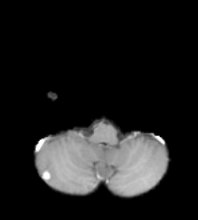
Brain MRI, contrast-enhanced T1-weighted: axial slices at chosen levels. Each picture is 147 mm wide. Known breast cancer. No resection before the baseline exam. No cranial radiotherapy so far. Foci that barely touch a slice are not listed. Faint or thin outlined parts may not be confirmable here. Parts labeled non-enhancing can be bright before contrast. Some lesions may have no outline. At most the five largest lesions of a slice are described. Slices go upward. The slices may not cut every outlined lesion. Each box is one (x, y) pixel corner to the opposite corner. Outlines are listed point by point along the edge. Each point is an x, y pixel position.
Slice 1: Enhancing lesion in the right cerebellar hemisphere, 8 × 7 mm, (46, 175).
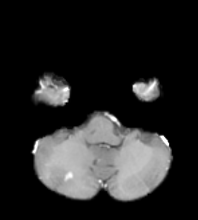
Slice 2: Enhancing lesion in the right cerebellar hemisphere, 9 × 6 mm, (69, 175); faint lesion in the right cerebellar hemisphere, 6 × 3 mm in two parts, parts at (83, 186) and (83, 181).
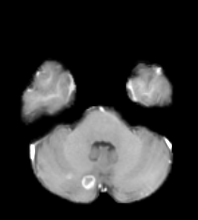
Slice 3: Faint lesion in the right cerebellar hemisphere, 2 mm, (69, 176); metastasis in the right cerebellar hemisphere, 12 × 11 mm, (88, 181); faint lesion in the left cerebellar hemisphere, 3 mm, (142, 193).
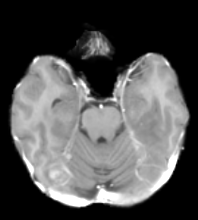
Slice 4: Lesion in the right temporo-occipital region, 16 × 11 mm, (58, 176); enhancing lesion near the tentorium on the right, 5 mm, (69, 156); lesion near the tentorium on the left, 4 mm, (119, 204); poorly enhancing lesion near the tentorium on the left, 3 mm, (136, 147).
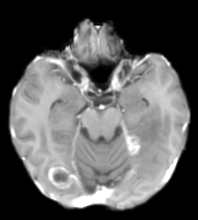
Slice 5: Ring-enhancing metastasis in the right temporo-occipital region, 20 × 17 mm, (61, 177); poorly enhancing lesion near the tentorium on the left, 7 × 6 mm, (120, 205); metastasis near the tentorium on the left, 15 × 12 mm, (133, 146).
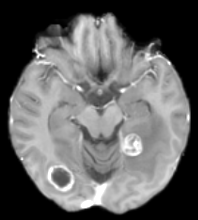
Slice 6: Centrally non-enhancing metastasis in the right temporo-occipital region, 24 × 18 mm, (59, 176); metastatic lesion near the tentorium on the left, 18 × 18 mm, (132, 145).
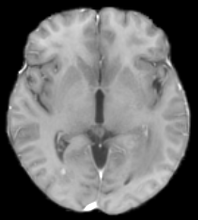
Slice 7: Lesion in the right parieto-occipital region, 6 × 6 mm, (63, 170); poorly enhancing lesion near the tentorium on the left, 6 × 5 mm, (132, 141).
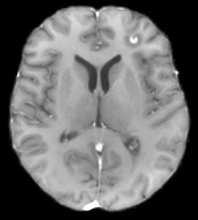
Slice 8: Enhancing nodule in the left frontal lobe, 8 × 8 mm, (133, 39).
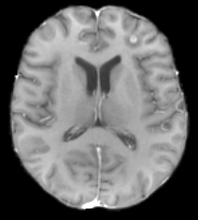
Slice 9: Lesion in the right frontal lobe, 6 × 2 mm, (79, 42); enhancing nodule in the left frontal lobe, 6 × 6 mm, (133, 39).
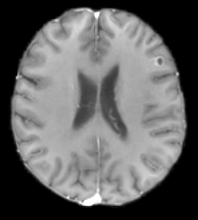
Slice 10: Lesion in the left frontal lobe, 13 × 10 mm, (159, 61).
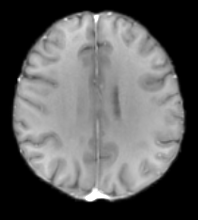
Slice 11: Poorly enhancing lesion near the midline, 4 mm, (101, 85); lesion in the left frontal lobe, 5 mm, (158, 61); lesion in the left parietal lobe, 3 mm, (159, 154).
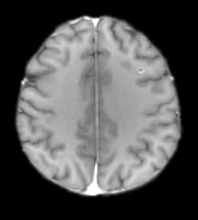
Slice 12: Poorly enhancing lesion in the left frontal lobe, 7 × 7 mm, (139, 70).
- Outlined metastases on these slices: 15.
- The largest by volume lies in the right temporo-occipital region and measures 24 × 18 mm.